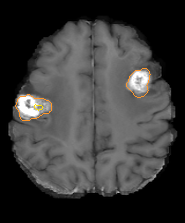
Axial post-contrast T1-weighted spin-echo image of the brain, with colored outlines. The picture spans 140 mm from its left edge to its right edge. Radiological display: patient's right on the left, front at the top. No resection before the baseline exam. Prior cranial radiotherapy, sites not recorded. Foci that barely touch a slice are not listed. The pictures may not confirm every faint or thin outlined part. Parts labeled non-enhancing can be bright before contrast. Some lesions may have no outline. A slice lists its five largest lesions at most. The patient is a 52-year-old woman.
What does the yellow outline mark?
The non-enhancing core, 6 × 4 mm.
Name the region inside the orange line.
In the right frontoparietal region there is an enhancing mass, 27 × 20 mm. A small part of it does not enhance. An enhancing lesion, 22 × 17 mm, lies in the left frontal lobe.